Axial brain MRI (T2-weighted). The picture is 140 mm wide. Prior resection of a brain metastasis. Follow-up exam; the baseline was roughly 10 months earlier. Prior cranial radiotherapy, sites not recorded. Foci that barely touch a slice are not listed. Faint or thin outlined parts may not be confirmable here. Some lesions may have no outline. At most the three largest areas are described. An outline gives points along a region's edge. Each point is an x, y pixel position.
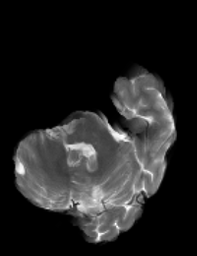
{"edema 1": "13 × 10 mm; outline 89,177 93,177 93,183 90,185 93,187 92,194 88,191 86,192 80,191 80,185", "edema 2": "10 × 8 mm; outline 102,185 106,185 108,187 108,197 106,198 100,197 98,194 98,191 101,189", "edema 3": "10 × 6 mm; outline 82,194 89,195 93,200 93,204 92,205 86,204 82,199"}